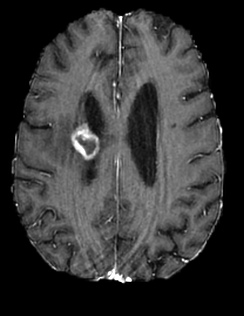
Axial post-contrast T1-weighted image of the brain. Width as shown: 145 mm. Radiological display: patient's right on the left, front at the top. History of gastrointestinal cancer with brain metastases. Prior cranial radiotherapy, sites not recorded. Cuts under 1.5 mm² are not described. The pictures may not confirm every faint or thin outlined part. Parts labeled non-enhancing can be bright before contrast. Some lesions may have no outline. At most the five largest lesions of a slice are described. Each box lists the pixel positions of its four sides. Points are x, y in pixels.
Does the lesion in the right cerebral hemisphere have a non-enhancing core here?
Yes, a non-enhancing core is outlined in it.
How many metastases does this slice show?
One: 23 × 17 mm in the right cerebral hemisphere.